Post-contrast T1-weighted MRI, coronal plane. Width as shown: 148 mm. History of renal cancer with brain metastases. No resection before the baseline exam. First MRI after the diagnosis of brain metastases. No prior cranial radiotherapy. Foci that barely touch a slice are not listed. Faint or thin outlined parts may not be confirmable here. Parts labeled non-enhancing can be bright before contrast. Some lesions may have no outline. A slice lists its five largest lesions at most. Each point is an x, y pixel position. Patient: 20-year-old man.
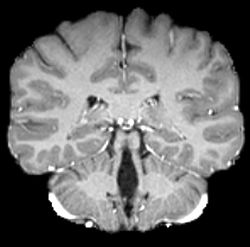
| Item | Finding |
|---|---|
| Lesion 1 | lesion in the left frontoparietal region, 8 × 4 mm, faint; (171, 35) |